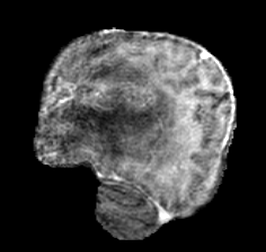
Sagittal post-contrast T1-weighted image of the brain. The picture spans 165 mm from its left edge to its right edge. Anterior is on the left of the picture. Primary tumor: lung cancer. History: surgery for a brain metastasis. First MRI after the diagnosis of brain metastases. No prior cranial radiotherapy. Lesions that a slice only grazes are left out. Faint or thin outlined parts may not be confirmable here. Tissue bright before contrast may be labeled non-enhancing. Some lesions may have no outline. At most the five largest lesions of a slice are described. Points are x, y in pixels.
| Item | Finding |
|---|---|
| Cavity | in the right cerebral hemisphere, 18 × 12 mm; parts at (61, 97) and (89, 99) |